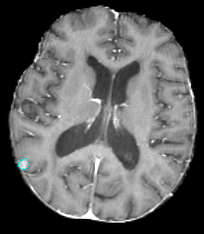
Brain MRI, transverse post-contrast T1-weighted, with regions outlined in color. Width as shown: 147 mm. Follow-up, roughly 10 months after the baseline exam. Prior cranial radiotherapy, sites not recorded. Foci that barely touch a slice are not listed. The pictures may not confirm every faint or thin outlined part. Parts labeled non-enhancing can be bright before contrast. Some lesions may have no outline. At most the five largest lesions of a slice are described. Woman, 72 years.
Cyan: tumor.
- A metastasis in the right temporoparietal region measures 8 × 7 mm.